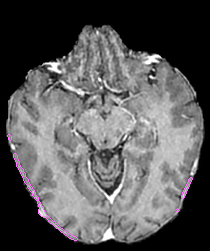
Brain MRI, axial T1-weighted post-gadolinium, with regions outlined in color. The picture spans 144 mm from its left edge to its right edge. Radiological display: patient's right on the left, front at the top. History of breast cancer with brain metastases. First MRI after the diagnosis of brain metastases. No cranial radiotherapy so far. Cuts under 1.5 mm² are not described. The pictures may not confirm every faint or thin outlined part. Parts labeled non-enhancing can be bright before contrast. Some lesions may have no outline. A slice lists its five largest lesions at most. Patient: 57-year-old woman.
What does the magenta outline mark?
There is a faint lesion in the right temporal lobe, measuring 4 mm. A plaque-like enhancing deposit over the right cerebral hemisphere measures 73 mm long and up to 4 mm thick. A sheet-like enhancing lesion over the left cerebral hemisphere measures 25 mm from end to end in two parts.